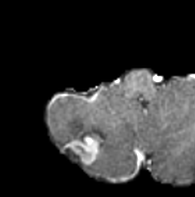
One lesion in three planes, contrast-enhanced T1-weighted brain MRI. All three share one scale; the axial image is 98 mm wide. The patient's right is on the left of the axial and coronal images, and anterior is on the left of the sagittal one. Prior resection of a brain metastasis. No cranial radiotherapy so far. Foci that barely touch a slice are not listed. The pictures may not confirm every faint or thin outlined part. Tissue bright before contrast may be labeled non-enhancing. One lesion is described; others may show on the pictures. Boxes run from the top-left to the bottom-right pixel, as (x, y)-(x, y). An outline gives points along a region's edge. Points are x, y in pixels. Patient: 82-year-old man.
Axial: 15 × 12 mm, box (72, 133)-(102, 161).
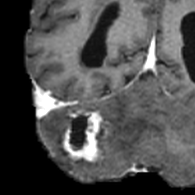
Coronal: 28 × 18 mm in two parts, parts at outline (64, 147) (69, 147) (74, 154) (82, 154) (86, 152) (88, 157) (91, 157) (94, 150) (102, 150) (105, 158) (100, 164) (88, 163) (83, 159) (75, 160) (69, 156) and box (100, 120)-(113, 139).
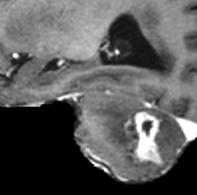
Sagittal: 28 × 14 mm in two parts, parts at outline (134, 115) (137, 117) (137, 121) (136, 122) (134, 122) (132, 124) (132, 125) (128, 128) (128, 131) (131, 133) (132, 137) (134, 139) (135, 139) (134, 141) (131, 141) (129, 139) (128, 139) (127, 136) (123, 132) (123, 124) (124, 122) (125, 122) (128, 119) (128, 118) (132, 118) and box (130, 150)-(161, 164).
There is enhancing tissue at the cavity margin in the right cerebellar hemisphere. It extends over 15 mm in the axial plane and 24 mm in height; volume 1.5 mL.